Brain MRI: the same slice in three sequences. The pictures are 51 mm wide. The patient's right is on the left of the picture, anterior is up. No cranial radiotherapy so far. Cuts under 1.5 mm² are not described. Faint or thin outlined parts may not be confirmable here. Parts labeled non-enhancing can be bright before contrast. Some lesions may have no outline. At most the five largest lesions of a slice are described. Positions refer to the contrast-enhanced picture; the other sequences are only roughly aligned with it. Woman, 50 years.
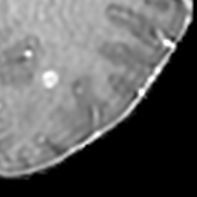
T1-weighted post-gadolinium image.
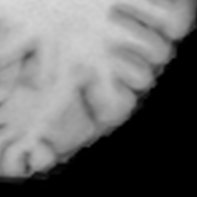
Pre-contrast T1-weighted image.
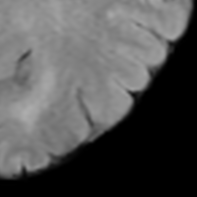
FLAIR image.
An enhancing metastasis, 6 × 5 mm, lies in the left parieto-occipital region.